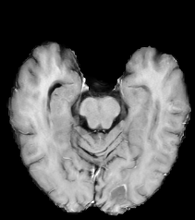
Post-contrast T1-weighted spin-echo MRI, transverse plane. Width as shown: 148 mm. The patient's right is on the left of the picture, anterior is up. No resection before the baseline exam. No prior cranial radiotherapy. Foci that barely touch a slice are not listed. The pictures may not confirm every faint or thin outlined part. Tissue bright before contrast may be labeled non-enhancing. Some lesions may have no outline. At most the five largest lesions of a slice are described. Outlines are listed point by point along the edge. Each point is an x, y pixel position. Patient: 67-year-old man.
Findings: There is a metastatic lesion in the left occipital lobe, measuring 16 × 15 mm. In the picture: outline 118,184 125,184 126,185 127,187 127,199 125,201 122,200 118,201 116,203 111,200 108,191 110,191 113,187.
Impression: Lesion in the left occipital lobe.